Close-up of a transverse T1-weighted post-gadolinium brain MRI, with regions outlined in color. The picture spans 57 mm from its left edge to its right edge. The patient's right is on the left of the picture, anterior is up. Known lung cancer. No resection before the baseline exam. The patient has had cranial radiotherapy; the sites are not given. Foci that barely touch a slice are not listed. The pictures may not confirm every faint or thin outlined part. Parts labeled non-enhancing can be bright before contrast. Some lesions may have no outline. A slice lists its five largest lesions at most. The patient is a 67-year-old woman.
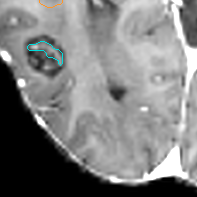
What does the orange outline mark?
A resection cavity of 6 × 2 mm lies in the right temporal lobe.
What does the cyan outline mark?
A lesion in the right temporo-occipital region measures 11 × 4 mm. It is faint on this slice.